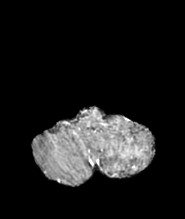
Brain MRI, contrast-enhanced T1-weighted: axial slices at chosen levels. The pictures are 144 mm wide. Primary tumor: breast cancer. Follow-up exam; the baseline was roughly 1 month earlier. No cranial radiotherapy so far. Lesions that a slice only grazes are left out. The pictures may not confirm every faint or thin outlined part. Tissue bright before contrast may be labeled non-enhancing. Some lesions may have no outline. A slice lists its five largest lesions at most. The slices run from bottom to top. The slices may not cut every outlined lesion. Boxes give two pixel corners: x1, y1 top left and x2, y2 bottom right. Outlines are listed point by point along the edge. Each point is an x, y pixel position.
Slice 1: No metastasis recorded here.
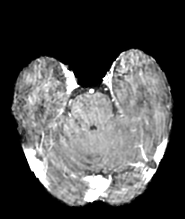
Slice 2: No metastasis recorded here.
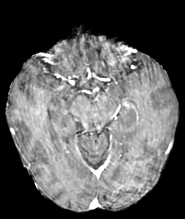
Slice 3: Sheet-like enhancing lesion over the right parieto-occipital region, 6 × 2 mm, (46, 194).
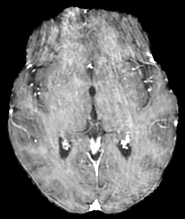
Slice 4: Thin, surface-based enhancing metastasis over the right temporoparietal region, 5 × 2 mm, outline 23,164 27,168 27,170 23,167; sheet-like enhancing lesion over the right parieto-occipital region, 42 mm long and up to 2 mm thick, (46, 194).
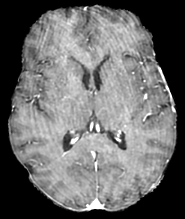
Slice 5: Lesion in the right temporoparietal region, 5 × 2 mm, (16, 153); plaque-like enhancing deposit over the right parieto-occipital region, 51 mm from end to end in three parts, parts at (31, 177) and (42, 190) and outline 66,207 71,207 77,210 78,210 79,209 84,209 84,211 83,212 77,212 76,211 73,211 72,210 67,209; plaque-like enhancing deposit over the left parieto-occipital region, 2 mm, box x1=132 y1=202 x2=135 y2=204.
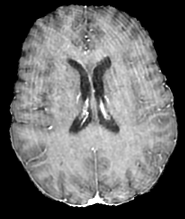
Slice 6: Lesion at the surface of the right temporoparietal region, 4 mm, box x1=16 y1=153 x2=19 y2=157; thin, surface-based enhancing metastasis over the right parieto-occipital region, 36 mm from end to end in two parts, parts at (31, 176) and box x1=61 y1=200 x2=64 y2=202; plaque-like enhancing deposit over the left parieto-occipital region, 2 mm, box x1=131 y1=198 x2=134 y2=200; thin, surface-based enhancing metastasis over the left parieto-occipital region, 6 × 2 mm, outline 156,180 156,183 151,186.
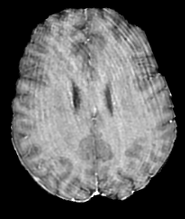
Slice 7: Thin, surface-based enhancing metastasis over the right parieto-occipital region, 58 mm from end to end in three parts, parts at outline 16,151 19,153 19,156 24,165 21,163 21,161 19,159 and (33, 176) and outline 57,195 60,195 63,197 69,198 70,200 65,200 64,199 59,198; sheet-like enhancing lesion over the left parieto-occipital region, 7 × 2 mm, box x1=121 y1=195 x2=129 y2=200; sheet-like enhancing lesion over the left parieto-occipital region, 8 mm from end to end in two parts, parts at box x1=141 y1=186 x2=145 y2=189 and box x1=145 y1=182 x2=149 y2=185.
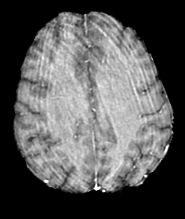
Slice 8: Poorly enhancing lesion in the right parietal region, 7 × 2 mm, (30, 169); sheet-like enhancing lesion over the left parieto-occipital region, 4 mm, box x1=139 y1=182 x2=143 y2=185.
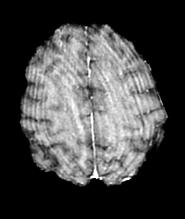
Slice 9: No metastasis recorded here.
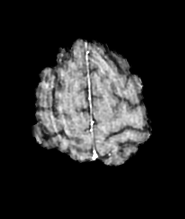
Slice 10: No lesion marked on this slice.
Findings: The exam shows seven outlined metastases, 2.5 mL in all. The largest by volume, 58 × 9 mm, is over the right parieto-occipital region.
Impression: Multiple brain metastases.